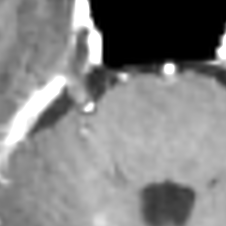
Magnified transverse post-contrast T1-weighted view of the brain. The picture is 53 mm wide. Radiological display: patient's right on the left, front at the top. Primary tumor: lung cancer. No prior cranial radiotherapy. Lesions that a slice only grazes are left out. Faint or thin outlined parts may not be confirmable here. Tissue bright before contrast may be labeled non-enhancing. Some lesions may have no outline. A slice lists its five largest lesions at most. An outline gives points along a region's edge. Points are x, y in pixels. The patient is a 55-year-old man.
{"cavity": "in the right cerebellar hemisphere, 5 × 4 mm; outline 99,211 113,218 116,225 94,225", "lesion 1": "faint lesion on the right, 6 × 5 mm; outline 78,82 85,86 88,96 83,103 75,103 67,92 68,85"}